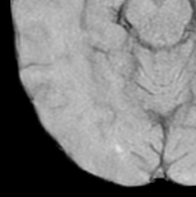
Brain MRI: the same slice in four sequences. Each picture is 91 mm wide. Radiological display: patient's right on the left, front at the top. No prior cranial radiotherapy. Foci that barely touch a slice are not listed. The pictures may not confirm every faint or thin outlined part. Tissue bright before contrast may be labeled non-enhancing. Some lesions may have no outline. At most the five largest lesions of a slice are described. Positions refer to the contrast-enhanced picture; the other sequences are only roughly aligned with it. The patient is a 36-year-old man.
Unenhanced T1-weighted image.
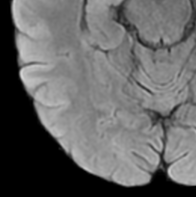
T2 FLAIR image.
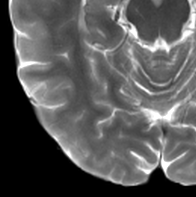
T2-weighted image.
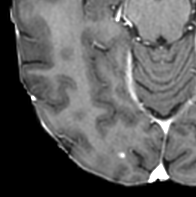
Post-contrast T1-weighted image.
Findings: There is a metastatic lesion near the tentorium on the right, measuring 8 × 4 mm. It has a part labeled non-enhancing.
Impression: Metastatic lesion near the tentorium on the right.